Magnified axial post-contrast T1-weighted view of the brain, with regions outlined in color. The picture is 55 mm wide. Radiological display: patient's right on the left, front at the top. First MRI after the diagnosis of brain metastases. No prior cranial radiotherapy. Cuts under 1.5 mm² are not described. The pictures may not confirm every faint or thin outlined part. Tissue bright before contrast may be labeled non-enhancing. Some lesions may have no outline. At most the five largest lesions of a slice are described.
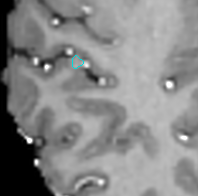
Cyan: tumor.
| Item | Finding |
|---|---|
| Lesion 1 | poorly enhancing lesion in the right parietal lobe, 3 mm |